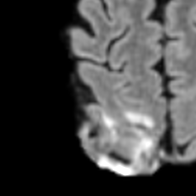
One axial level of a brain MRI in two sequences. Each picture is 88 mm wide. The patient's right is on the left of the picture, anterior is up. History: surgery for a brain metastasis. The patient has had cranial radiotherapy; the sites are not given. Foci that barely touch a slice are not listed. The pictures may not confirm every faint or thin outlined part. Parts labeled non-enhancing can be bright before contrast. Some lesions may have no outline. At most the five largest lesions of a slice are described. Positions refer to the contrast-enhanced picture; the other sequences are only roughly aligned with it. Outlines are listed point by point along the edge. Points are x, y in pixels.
T2 FLAIR image.
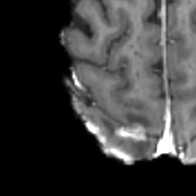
Contrast-enhanced T1-weighted image.
- A resection cavity of 12 × 8 mm lies in the right frontoparietal region. T2/FLAIR-bright signal of 29 × 22 mm, edema or treatment change, borders it. Position: outline 125,122 132,122 136,132 147,127 148,135 144,138 130,138 124,132.
- Over the right frontoparietal region there is enhancing tissue at the cavity margin, 15 mm from end to end in two parts. It lies within the bright signal around the cavity. Location in the picture: parts at outline 117,127 123,127 124,130 132,138 145,137 146,140 140,143 134,143 131,141 121,141 118,137 115,136 115,129 and outline 135,122 138,122 141,125 143,125 144,126 144,128 143,129 141,129 139,132 134,132 133,131 133,124.